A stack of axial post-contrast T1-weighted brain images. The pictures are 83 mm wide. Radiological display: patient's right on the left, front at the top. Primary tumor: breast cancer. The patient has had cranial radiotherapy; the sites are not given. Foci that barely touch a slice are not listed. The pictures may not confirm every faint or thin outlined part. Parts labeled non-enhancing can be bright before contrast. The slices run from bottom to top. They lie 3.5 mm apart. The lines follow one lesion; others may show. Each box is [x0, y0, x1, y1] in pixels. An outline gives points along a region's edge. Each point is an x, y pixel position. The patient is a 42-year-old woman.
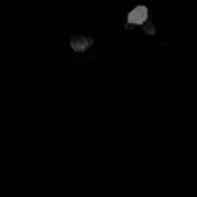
Slice 1: the lesion has no outline here.
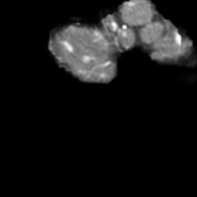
Slice 2: 12 mm from end to end in two parts, parts at outline 84,56 94,56 95,59 89,63 83,63 and outline 101,73 105,74 104,78 101,77.
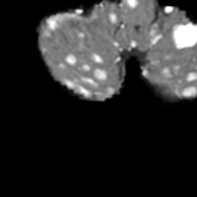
Slice 3: 26 mm from end to end in eight parts, largest parts at outline 64,79 78,80 81,86 91,91 91,96 86,97 79,94 75,88 68,87 63,82 and outline 69,53 78,58 74,67 65,62 and outline 96,67 108,72 104,81 99,81 92,76.
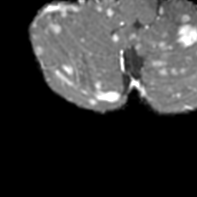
Slice 4: 30 mm from end to end in two parts, parts at outline 56,69 76,84 79,83 84,89 89,86 90,90 94,92 96,90 94,84 100,81 103,91 117,91 121,99 114,103 100,101 96,106 90,106 88,100 92,96 84,95 66,84 62,85 54,76 and outline 71,60 75,61 76,66 78,68 78,72 76,72 73,75 68,75 63,71 62,65 70,64 73,67 74,66.
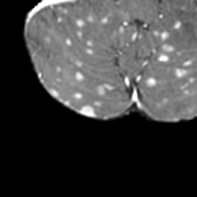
Slice 5: 27 mm from end to end in seven parts, largest parts at outline 77,70 85,76 81,83 77,83 73,78 and outline 83,106 92,106 98,117 90,118 79,113 78,110 and outline 105,83 112,86 113,89 111,90 106,89 104,95 99,95 98,94 98,86 101,86.
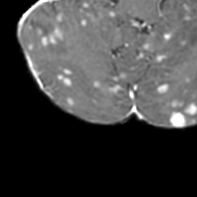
Slice 6: 27 mm from end to end in four parts, largest parts at outline 59,74 62,74 65,77 66,77 67,78 69,78 71,80 71,86 66,86 61,81 60,81 58,79 58,75 and outline 95,81 100,83 101,86 104,88 104,91 102,91 100,88 98,88 96,86 93,86 93,83 and outline 116,85 120,85 121,89 119,90 116,94 110,93 108,91 108,88 110,86 115,86.
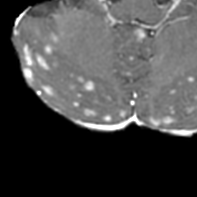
Slice 7: 10 mm from end to end in two parts, parts at box [78, 78, 83, 82] and box [84, 81, 94, 91].
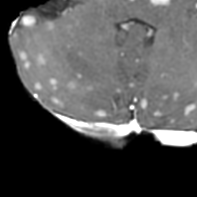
Slice 8: 11 mm from end to end in two parts, faint, parts at box [67, 81, 76, 90] and box [86, 86, 93, 90].
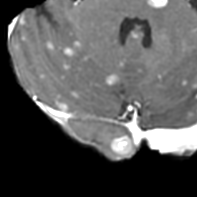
Slice 9: the lesion has no outline here.
Findings: There is a plaque-like enhancing deposit over the right cerebellar hemisphere. It extends over 30 mm in the axial plane and 26 mm in height; volume 1.5 mL.